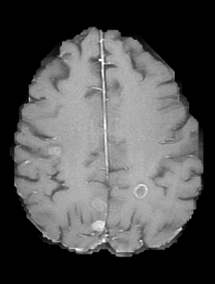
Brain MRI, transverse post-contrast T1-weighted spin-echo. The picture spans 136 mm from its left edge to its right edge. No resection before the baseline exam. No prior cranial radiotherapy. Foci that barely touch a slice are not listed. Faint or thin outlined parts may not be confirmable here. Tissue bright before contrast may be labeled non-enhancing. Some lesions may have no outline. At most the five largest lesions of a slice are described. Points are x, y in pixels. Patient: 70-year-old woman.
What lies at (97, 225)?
An enhancing metastasis, 9 × 8 mm, lies in the right parieto-occipital region.
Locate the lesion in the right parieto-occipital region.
(97, 225).